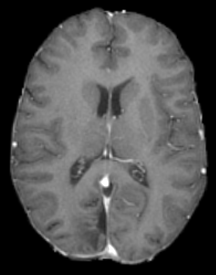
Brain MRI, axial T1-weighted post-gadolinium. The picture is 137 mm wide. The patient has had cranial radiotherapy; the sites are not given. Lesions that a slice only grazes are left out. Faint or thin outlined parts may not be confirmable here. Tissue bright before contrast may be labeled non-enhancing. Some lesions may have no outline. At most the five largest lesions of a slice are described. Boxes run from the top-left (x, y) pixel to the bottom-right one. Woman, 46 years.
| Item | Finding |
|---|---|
| Cavity | in the paramedian parieto-occipital region, 17 × 7 mm; box (96, 210) to (106, 236) |